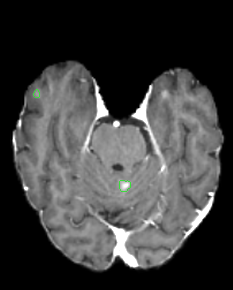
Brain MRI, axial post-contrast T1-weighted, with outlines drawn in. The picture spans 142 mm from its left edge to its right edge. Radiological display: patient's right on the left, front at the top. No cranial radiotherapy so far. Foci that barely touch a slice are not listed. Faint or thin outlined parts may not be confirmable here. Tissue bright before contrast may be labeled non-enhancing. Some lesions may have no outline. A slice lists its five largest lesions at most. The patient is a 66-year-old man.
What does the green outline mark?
A metastasis in the right temporal lobe measures 4 mm. A metastasis in the cerebellum near the midline measures 8 × 7 mm.